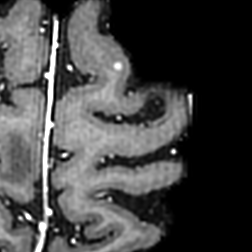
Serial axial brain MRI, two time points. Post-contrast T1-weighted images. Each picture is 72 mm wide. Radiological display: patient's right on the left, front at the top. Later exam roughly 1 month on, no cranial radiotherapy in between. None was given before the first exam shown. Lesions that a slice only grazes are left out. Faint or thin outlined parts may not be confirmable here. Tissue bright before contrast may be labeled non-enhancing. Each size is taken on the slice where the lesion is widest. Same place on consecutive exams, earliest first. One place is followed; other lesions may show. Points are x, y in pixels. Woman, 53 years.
First exam: 3 mm, 0.02 mL, (117, 65).
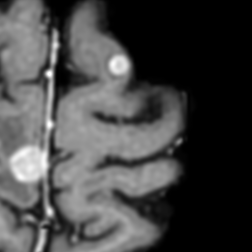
Second exam: 7 × 7 mm, 0.14 mL, (119, 65).
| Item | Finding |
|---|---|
| Lesion | lesion in the left frontal lobe |
| Second exam | is larger: 7 mm, previously 3 mm |